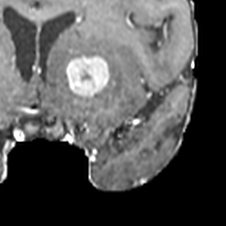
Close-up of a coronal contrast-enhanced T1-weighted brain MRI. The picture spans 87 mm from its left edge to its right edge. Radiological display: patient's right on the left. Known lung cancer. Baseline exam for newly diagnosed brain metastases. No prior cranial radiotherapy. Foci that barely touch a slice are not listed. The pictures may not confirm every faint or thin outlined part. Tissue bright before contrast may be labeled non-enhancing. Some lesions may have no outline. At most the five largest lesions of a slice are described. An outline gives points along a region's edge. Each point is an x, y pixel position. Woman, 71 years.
{"lesion 1": "enhancing lesion in the left deep gray matter, 18 × 17 mm, small non-enhancing parts; outline 91,55 107,60 112,78 93,99 82,99 68,90 66,63"}